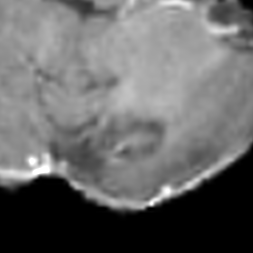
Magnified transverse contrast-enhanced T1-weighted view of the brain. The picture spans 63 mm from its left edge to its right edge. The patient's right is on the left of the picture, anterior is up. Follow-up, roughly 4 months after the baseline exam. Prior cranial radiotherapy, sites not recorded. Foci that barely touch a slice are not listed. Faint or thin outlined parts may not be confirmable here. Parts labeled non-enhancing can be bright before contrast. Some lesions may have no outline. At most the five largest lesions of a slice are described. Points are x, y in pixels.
A resection cavity of 8 × 4 mm lies in the left cerebellar hemisphere. Position: parts at (126, 153) and (153, 127). In the left cerebellar hemisphere there is enhancing tissue at the cavity margin, 9 × 5 mm. It barely stands out from the surrounding brain here. Position: (120, 146).